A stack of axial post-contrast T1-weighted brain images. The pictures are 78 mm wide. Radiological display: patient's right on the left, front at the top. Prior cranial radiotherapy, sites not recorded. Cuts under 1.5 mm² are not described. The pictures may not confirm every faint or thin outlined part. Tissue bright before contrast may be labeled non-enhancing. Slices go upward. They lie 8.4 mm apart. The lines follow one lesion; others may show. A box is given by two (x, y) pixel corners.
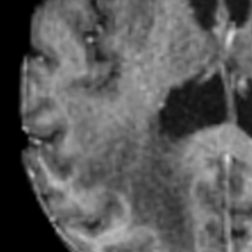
Slice 1: the lesion has no outline here.
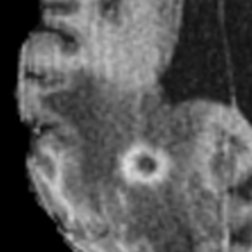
Slice 2: 15 × 14 mm, box (119, 142)-(167, 186).
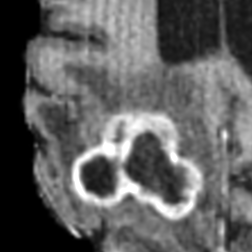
Slice 3: 41 × 33 mm, with a non-enhancing core, box (72, 109)-(204, 222).
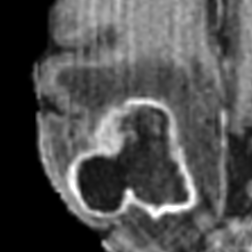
Slice 4: 43 × 40 mm, with a non-enhancing core, box (67, 99)-(198, 221).
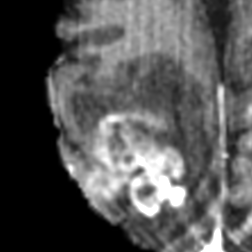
Slice 5: 38 × 34 mm, box (84, 108)-(188, 220).
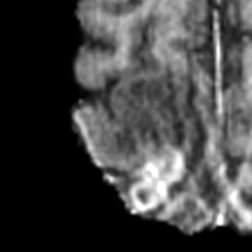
Slice 6: 24 × 16 mm, box (129, 142)-(186, 213).
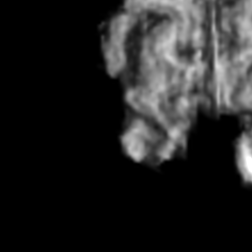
Slice 7: the lesion has no outline here.
{"lesion": "ring-enhancing lesion in the right frontoparietal region", "size": "43 × 40 mm axial, 41 mm high, 27 mL", "non-enhancing core": "34%"}